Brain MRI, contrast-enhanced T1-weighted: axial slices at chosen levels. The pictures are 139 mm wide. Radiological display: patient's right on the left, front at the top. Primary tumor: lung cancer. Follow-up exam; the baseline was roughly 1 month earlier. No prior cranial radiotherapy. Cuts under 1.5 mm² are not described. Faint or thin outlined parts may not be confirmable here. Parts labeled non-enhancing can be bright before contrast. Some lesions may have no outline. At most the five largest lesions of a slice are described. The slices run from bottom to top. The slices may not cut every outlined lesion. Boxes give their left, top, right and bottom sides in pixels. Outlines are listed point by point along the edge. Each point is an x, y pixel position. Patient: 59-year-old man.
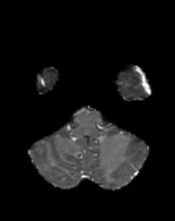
Slice 1: No metastasis recorded here.
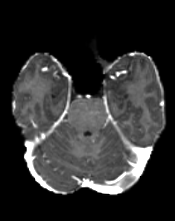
Slice 2: No lesion marked on this slice.
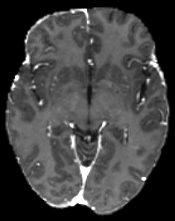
Slice 3: No lesion marked on this slice.
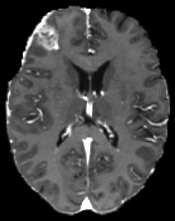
Slice 4: Enhancing tissue at the cavity margin in the right frontal lobe, 22 × 19 mm in two parts; surgical cavity in the right frontal lobe, 22 × 14 mm.
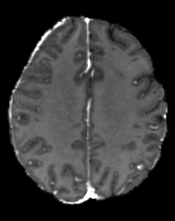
Slice 5: No metastasis is outlined at this level.
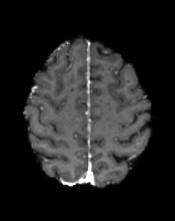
Slice 6: No lesion marked on this slice.
Findings: Surgical cavity in the right frontal lobe, 22 × 13 mm, with 2.5 mL of enhancing tissue at its margin.